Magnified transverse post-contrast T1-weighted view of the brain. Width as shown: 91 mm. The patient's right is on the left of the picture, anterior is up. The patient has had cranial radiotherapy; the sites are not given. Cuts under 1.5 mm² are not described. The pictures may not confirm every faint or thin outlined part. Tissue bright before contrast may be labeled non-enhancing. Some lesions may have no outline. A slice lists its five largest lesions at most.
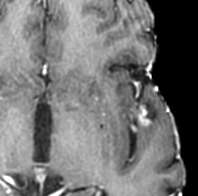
{"cavity": "in the left frontotemporal region, 10 × 6 mm", "lesion 1": "enhancing tissue at the cavity margin in the left temporo-insular region, 10 × 6 mm"}